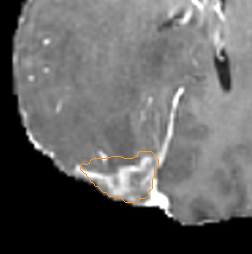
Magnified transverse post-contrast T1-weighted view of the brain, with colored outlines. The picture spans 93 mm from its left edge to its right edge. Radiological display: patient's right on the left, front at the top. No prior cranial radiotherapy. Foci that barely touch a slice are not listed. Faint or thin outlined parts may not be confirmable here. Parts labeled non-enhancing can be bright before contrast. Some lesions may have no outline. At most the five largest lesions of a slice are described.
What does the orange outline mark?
There is a surgical cavity in the right parieto-occipital region, 28 × 18 mm on this slice.